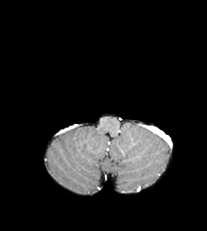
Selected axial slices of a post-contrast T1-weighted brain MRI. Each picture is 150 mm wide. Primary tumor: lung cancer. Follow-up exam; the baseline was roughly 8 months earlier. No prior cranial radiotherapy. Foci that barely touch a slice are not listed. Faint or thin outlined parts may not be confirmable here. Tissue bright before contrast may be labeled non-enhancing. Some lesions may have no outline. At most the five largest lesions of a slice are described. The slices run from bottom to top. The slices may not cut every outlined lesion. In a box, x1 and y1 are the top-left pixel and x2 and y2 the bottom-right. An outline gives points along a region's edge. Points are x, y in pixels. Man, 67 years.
Slice 1: No metastasis is outlined at this level.
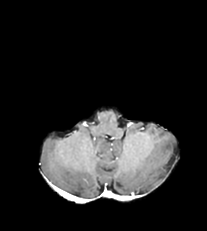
Slice 2: No lesion marked on this slice.
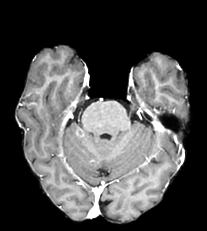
Slice 3: Ring-enhancing metastasis in the right temporal lobe, 16 × 12 mm; enhancing lesion near the tentorium on the right, 8 × 7 mm; metastasis in the right medial cerebellum, 5 mm.
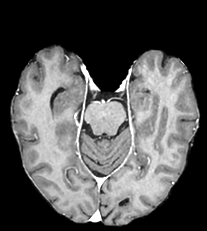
Slice 4: Largely non-enhancing lesion in the left occipital lobe, 12 × 7 mm, box x1=117 y1=195 x2=132 y2=207.
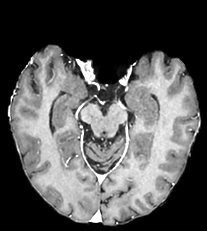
Slice 5: Enhancing lesion in the right temporal lobe, 2 mm.
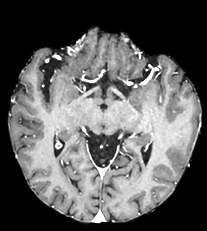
Slice 6: No metastasis recorded here.
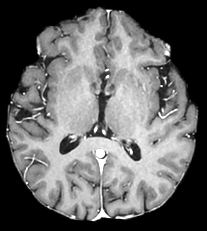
Slice 7: No metastasis recorded here.
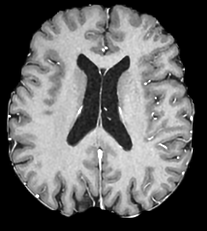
Slice 8: No lesion marked on this slice.
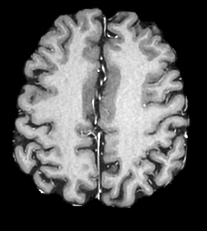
Slice 9: Poorly enhancing lesion in the right frontal lobe, 2 mm, box x1=28 y1=109 x2=30 y2=111.
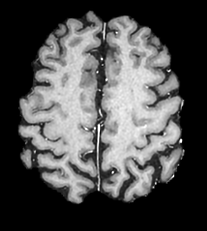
Slice 10: Enhancing metastasis in the left frontoparietal region, 3 mm.
Findings: Seven metastases are outlined on this exam, with a total volume of 1.1 mL. The largest by volume lies in the right temporal lobe and measures 16 × 12 mm.
Impression: Multiple brain metastases.